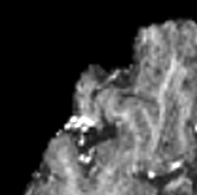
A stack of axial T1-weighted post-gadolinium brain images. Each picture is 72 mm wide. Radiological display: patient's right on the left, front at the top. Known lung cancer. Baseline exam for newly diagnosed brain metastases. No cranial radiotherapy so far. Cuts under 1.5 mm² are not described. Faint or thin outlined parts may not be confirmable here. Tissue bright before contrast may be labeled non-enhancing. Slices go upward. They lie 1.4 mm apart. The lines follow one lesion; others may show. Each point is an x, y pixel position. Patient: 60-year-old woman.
Slice 1: the lesion has no outline here.
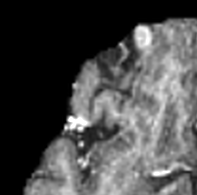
Slice 2: 9 × 8 mm, (142, 37).
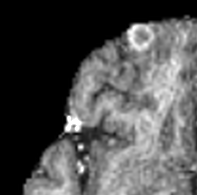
Slice 3: 11 × 10 mm, with a non-enhancing core, (139, 38).
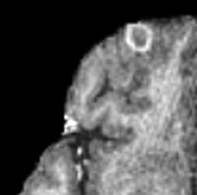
Slice 4: 12 × 11 mm, with a non-enhancing core, (140, 38).
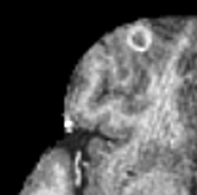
Slice 5: 12 × 10 mm, with a non-enhancing core, (138, 38).
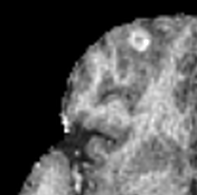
Slice 6: 10 × 9 mm, (139, 38).
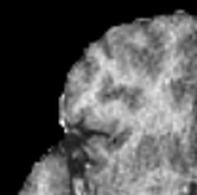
Slice 7: 7 × 6 mm, (138, 39).
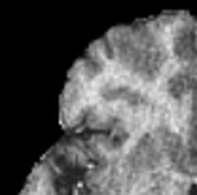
Slice 8: the lesion has no outline here.
{"lesion": "enhancing lesion in the right frontal lobe", "size": "12 × 11 mm axial, 9 mm high, 0.51 mL", "non-enhancing core": "18%"}